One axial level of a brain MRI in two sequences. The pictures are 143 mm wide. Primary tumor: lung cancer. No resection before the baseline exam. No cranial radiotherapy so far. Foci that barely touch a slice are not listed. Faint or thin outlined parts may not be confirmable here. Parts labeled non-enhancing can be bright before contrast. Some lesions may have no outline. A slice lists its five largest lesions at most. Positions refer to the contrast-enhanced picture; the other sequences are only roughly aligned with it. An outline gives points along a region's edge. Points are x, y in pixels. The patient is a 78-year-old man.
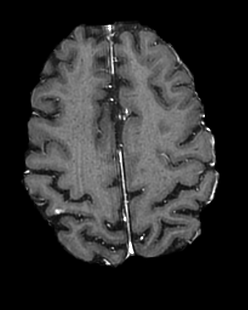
Post-contrast T1-weighted image.
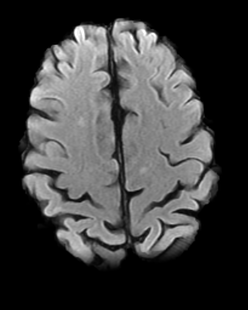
FLAIR image.
A metastasis in the right parietal lobe measures 7 × 4 mm. In the picture: outline (56, 208) (64, 208) (65, 213) (55, 215) (54, 210).